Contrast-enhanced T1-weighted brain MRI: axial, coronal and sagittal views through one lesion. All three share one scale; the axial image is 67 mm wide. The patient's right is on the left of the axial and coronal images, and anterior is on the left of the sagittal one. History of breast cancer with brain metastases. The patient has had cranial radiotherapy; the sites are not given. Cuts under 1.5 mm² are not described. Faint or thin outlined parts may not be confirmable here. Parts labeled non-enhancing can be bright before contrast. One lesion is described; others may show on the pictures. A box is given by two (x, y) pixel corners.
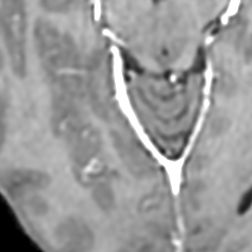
Axial: 7 × 5 mm, faint, box (81, 156)-(103, 182).
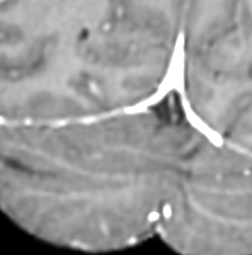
Coronal: 5 × 3 mm, faint, box (89, 81)-(103, 97).
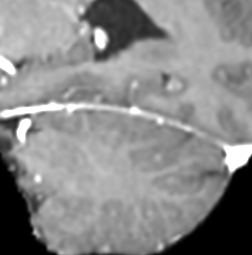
Sagittal: 5 mm, faint, box (166, 81)-(182, 92).
There is a metastasis in the right temporo-occipital region. Overall size: 7 × 5 mm axially, 4 mm craniocaudally; volume 0.05 mL.